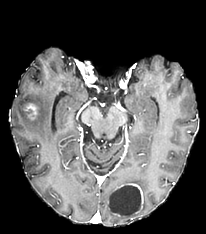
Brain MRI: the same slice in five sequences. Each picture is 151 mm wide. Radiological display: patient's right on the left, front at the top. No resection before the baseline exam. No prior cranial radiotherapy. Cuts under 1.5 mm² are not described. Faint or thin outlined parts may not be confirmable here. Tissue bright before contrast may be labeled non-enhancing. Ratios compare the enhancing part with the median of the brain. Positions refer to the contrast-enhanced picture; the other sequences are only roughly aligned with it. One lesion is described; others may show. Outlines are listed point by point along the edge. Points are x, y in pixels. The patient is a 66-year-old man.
Contrast-enhanced T1-weighted image.
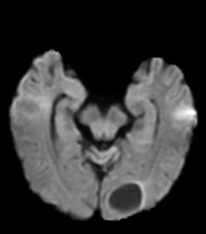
Diffusion-weighted image.
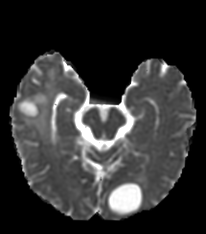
ADC map.
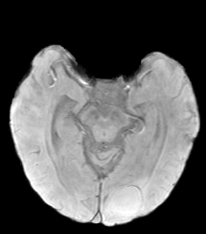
Susceptibility-weighted image.
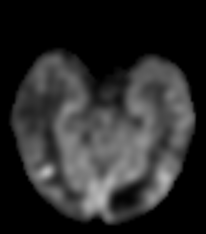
ASL perfusion image.
Findings: A largely non-enhancing lesion in the left cerebral hemisphere measures 29 × 26 mm. It is ring-enhancing. Position: outline (127, 183) (138, 184) (144, 195) (143, 210) (133, 219) (116, 217) (107, 205) (112, 191). There is no marked susceptibility signal loss in it.